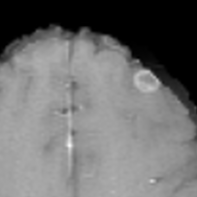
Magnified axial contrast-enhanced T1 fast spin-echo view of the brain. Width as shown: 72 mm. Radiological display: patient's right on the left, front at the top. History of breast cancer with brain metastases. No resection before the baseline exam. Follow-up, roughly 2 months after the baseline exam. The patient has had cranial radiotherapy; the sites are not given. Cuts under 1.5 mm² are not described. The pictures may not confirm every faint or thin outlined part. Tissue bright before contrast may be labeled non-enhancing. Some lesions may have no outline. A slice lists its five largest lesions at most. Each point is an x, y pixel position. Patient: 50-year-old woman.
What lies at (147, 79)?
An enhancing lesion, 11 × 9 mm, lies in the left frontal lobe. It has a non-enhancing center.
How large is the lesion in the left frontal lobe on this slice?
About 11 × 9 mm.
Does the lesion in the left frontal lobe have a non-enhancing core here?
Yes, a non-enhancing core is outlined in it.